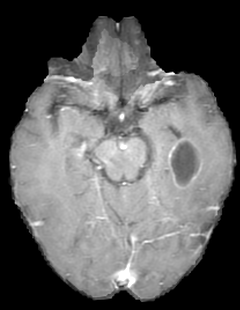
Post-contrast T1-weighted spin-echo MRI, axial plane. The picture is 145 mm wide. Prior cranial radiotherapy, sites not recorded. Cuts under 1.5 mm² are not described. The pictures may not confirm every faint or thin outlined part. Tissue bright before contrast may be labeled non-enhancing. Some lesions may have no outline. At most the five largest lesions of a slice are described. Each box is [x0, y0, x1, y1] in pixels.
- There is a largely non-enhancing lesion in the left temporal lobe, measuring 31 × 23 mm. In the picture: box [164, 141, 200, 191].